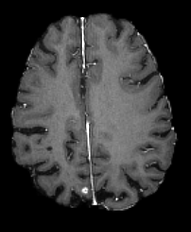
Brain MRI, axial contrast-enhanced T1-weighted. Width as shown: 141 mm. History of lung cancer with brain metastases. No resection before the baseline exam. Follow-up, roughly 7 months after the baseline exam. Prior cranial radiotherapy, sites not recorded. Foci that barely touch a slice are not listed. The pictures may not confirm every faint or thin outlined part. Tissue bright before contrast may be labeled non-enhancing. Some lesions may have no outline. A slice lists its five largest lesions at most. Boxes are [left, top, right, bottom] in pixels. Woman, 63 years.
{"lesion 1": "enhancing nodule in the paramedian parieto-occipital region, 6 × 6 mm; box [81, 186, 89, 194]"}